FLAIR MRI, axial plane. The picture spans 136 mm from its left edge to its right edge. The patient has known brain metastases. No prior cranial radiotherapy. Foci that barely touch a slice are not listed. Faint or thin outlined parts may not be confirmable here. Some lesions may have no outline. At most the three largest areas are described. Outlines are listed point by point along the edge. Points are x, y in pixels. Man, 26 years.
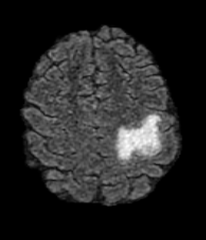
- Edema of 42 × 31 mm is seen at this level, with no outlined lesion in it. Extent of the bright signal: outline 150,112 163,119 160,126 163,150 152,159 135,155 129,163 119,165 114,151 118,127 138,125.